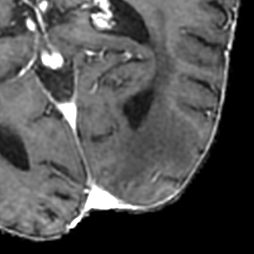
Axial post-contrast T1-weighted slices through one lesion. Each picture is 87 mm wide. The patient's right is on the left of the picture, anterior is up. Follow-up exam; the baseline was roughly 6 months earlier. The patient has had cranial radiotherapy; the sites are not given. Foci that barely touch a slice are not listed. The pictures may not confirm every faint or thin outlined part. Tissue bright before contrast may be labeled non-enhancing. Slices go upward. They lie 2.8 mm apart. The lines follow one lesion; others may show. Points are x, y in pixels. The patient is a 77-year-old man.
Slice 1: the lesion has no outline here.
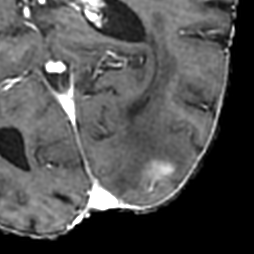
Slice 2: 8 × 6 mm, (158, 170).
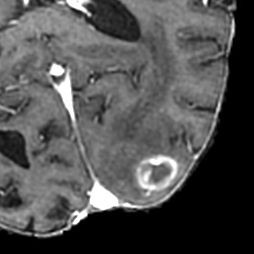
Slice 3: 16 × 15 mm, with a non-enhancing core, (154, 174).
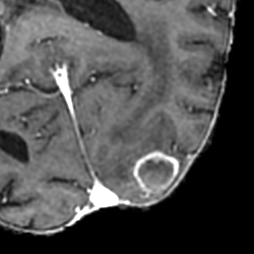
Slice 4: 17 × 15 mm, with a non-enhancing core, (154, 172).
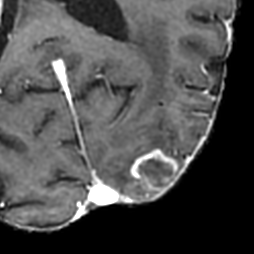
Slice 5: 18 × 16 mm, with a non-enhancing core, (153, 171).
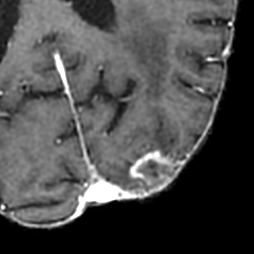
Slice 6: 17 × 12 mm, with a non-enhancing core, (150, 168).
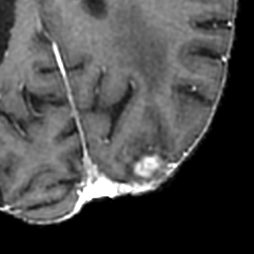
Slice 7: 11 × 7 mm, (144, 167).
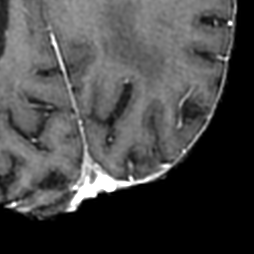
Slice 8: the lesion has no outline here.
There is a centrally non-enhancing metastasis in the left occipital lobe. It measures 18 × 16 mm in the axial plane and 18 mm in total height, with a volume of 2.2 mL. The non-enhancing core makes up 36% of its volume.